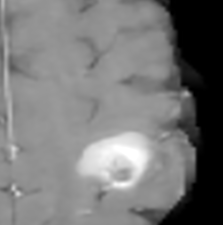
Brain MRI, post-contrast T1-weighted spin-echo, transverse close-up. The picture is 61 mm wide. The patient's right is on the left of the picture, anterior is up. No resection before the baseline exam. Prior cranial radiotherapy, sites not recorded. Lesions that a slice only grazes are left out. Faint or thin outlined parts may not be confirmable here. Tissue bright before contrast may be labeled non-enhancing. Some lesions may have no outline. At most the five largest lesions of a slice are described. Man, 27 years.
A metastatic lesion, 22 × 16 mm, lies in the left frontoparietal region. It has a part labeled non-enhancing.